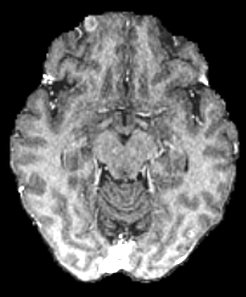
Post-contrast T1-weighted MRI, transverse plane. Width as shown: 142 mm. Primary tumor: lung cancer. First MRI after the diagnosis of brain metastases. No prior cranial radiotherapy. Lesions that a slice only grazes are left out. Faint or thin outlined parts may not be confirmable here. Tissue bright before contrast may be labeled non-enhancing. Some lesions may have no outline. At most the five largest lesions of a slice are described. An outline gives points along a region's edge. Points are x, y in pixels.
Two lesions are outlined on this slice. In the right frontal lobe there is a metastasis, 10 × 9 mm. It is partly non-enhancing. Position: outline 86,17 97,18 99,24 93,33 87,33 82,26. An enhancing metastasis, 5 × 4 mm, lies in the left temporo-occipital region. Location in the picture: outline 187,231 194,232 196,236 188,237.